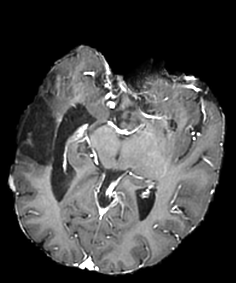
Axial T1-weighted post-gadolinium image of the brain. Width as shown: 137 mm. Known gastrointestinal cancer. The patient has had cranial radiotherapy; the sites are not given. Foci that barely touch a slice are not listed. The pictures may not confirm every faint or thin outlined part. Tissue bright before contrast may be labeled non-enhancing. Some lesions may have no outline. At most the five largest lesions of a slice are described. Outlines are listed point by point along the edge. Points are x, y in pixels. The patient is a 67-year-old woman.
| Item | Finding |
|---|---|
| Cavity | in the right temporal lobe, 41 × 23 mm; outline (40, 96) (50, 104) (57, 122) (53, 139) (54, 156) (49, 167) (38, 164) (31, 158) (27, 158) (19, 151) (19, 144) (22, 141) (26, 141) (30, 147) (35, 147) (32, 127) (38, 112) (37, 99) |